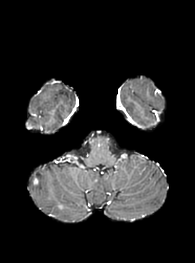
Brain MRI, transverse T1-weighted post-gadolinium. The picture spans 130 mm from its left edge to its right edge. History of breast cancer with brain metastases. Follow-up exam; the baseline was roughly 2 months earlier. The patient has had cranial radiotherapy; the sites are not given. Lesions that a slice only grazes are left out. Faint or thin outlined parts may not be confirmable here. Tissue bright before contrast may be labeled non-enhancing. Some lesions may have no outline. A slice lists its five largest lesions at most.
- Two lesions are outlined on this slice.
- In the right cerebellar hemisphere there is an enhancing nodule, 6 × 5 mm.
- A metastasis in the right cerebellar hemisphere measures 4 mm.